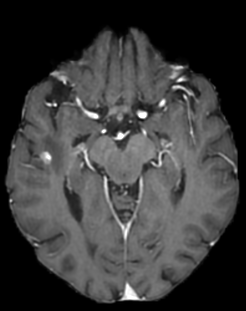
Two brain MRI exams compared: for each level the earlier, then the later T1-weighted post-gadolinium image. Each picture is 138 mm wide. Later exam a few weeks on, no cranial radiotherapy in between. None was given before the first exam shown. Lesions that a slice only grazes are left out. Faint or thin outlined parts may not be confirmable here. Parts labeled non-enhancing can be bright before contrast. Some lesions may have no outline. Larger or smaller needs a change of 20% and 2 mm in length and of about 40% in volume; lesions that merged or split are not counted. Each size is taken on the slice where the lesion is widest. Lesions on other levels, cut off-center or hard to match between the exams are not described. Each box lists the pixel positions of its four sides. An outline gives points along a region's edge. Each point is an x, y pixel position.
Level 1, earlier: lesion in the right temporal lobe, 9 mm, box left=40, top=150, right=54, bottom=166.
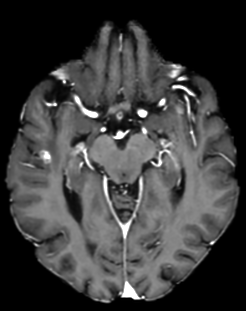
Level 1, later: the lesion in the right temporal lobe measures 10 mm, previously 9 mm (volume 0.25 to 0.30 mL), box left=38, top=149, right=52, bottom=164.
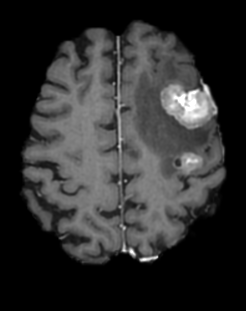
Level 2, earlier: lesion in the left frontoparietal region, 18 mm, box left=172, top=152, right=203, bottom=174.
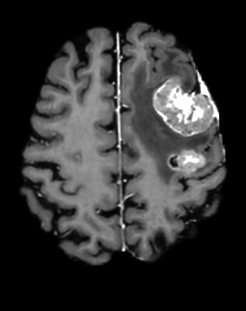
Level 2, later: the lesion in the left frontoparietal region increased from 18 to 22 mm (volume 1.4 to 2.6 mL), box left=167, top=149, right=206, bottom=174.
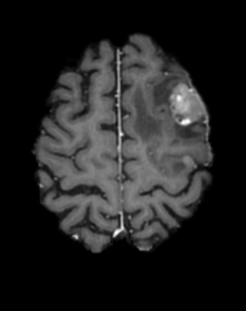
Level 3, earlier: lesion in the left frontal lobe, 52 mm, parts at box left=168, top=72, right=209, bottom=126 and box left=207, top=142, right=212, bottom=162 and box left=208, top=126, right=210, bottom=134.
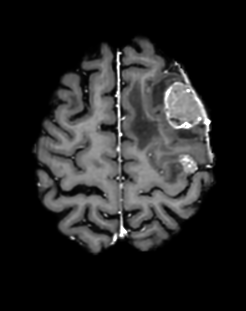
Level 3, later: the lesion in the left frontal lobe measures 60 mm against 52 mm before (volume 18 to 30 mL), outline (182, 70) (192, 89) (204, 105) (207, 117) (210, 120) (208, 133) (210, 147) (214, 154) (213, 160) (210, 160) (207, 146) (207, 128) (203, 122) (193, 128) (176, 130) (169, 126) (167, 117) (164, 114) (164, 92) (174, 82) (182, 82) (185, 85) (187, 83).
Among the lesions described: one larger.